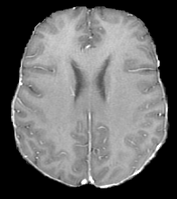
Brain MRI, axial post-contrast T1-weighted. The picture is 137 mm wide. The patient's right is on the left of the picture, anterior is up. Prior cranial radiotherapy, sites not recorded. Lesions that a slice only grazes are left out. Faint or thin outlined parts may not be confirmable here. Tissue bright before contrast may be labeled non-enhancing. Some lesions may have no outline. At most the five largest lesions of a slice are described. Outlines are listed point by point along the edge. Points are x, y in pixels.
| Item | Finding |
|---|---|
| Lesions on this slice | 2 |
| Lesion 1 | thin, surface-based enhancing metastasis over the right cerebral hemisphere, 131 mm from end to end in three parts; parts at outline 21,59 23,59 23,70 22,71 23,78 21,82 23,83 23,85 20,88 18,92 18,95 16,98 16,101 14,104 15,124 16,125 16,130 14,130 13,122 12,121 12,101 16,92 16,89 18,87 18,85 19,84 19,78 20,77 20,73 19,71 21,66 and (22, 153) and outline 39,23 41,23 37,27 35,31 35,34 33,34 32,33 34,30 35,26 |
| Lesion 2 | sheet-like enhancing lesion over the left cerebral hemisphere, 103 mm long and up to 3 mm thick; outline 158,70 160,70 160,78 166,95 165,100 168,106 167,115 168,125 166,126 167,130 166,141 140,173 136,174 132,179 124,181 119,185 113,185 111,187 101,189 99,186 119,182 138,169 149,157 149,155 152,154 154,151 154,147 157,146 164,135 166,113 162,89 158,83 157,74 |